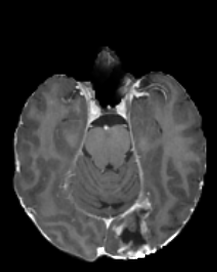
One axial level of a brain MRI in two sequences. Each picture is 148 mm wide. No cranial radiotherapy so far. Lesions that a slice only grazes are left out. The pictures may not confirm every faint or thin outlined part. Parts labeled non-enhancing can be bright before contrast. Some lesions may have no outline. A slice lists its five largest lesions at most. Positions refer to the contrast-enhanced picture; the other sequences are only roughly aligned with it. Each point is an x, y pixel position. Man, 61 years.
Contrast-enhanced T1-weighted image.
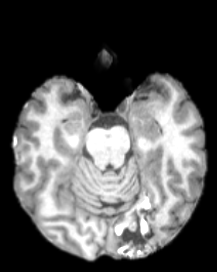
Pre-contrast T1-weighted image.
A resection cavity of 43 × 25 mm lies near the tentorium on the left. Position: (134, 231). Enhancement along the surgical cavity, 38 × 17 mm in five parts, lies near the tentorium on the left. Location in the picture: largest parts at (126, 214) and (145, 195) and (146, 216). There is enhancement along the surgical cavity on the left, measuring 23 mm from end to end in two parts. Position: parts at (120, 243) and (140, 252). There is enhancement along the surgical cavity in the left cerebral hemisphere, measuring 5 × 2 mm. Position: (149, 203).